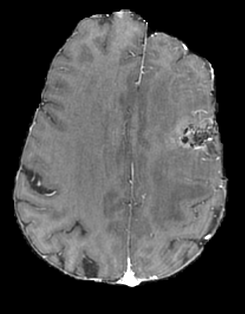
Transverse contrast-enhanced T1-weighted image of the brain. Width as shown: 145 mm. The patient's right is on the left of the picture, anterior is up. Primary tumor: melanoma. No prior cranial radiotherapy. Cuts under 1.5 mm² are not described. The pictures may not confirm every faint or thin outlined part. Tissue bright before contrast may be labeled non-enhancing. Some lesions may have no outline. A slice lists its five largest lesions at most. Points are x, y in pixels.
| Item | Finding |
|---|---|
| Cavity | in the left frontal lobe, 28 × 18 mm; (191, 135) |
| Lesion 1 | metastasis at the surface of the right frontal region, 6 × 5 mm, with a part labeled non-enhancing; (118, 13) |
| Lesion 2 | enhancement along the surgical cavity in the left frontal lobe, 3 mm, faint; (178, 130) |
| Lesion 3 | enhancing tissue at the cavity margin in the left frontal lobe, 7 × 2 mm; (205, 146) |
| Lesion 4 | enhancement along the surgical cavity in the left frontal lobe, 4 mm; (209, 139) |